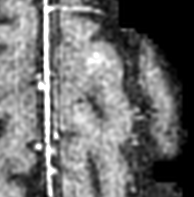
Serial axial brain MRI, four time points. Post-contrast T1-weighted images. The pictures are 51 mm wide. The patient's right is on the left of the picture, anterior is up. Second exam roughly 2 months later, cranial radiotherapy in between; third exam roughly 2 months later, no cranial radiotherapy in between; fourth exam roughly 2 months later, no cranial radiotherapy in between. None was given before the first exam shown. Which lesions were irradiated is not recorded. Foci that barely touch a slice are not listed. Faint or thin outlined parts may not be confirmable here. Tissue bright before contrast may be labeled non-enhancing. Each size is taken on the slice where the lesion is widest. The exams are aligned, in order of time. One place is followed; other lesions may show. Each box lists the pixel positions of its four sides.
First exam: 7 × 4 mm, 0.05 mL, box left=84, top=52, right=105, bottom=74.
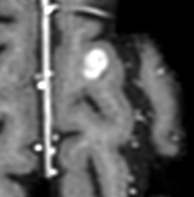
Second exam: 10 × 7 mm, 0.24 mL, box left=81, top=47, right=111, bottom=82.
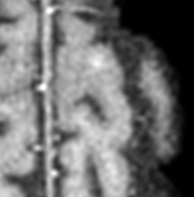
Third exam: 5 × 4 mm, 0.03 mL, box left=89, top=55, right=103, bottom=73.
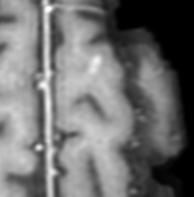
Fourth exam: 6 × 4 mm, 0.05 mL, box left=87, top=55, right=100, bottom=74.
- A metastasis in the left frontal lobe is followed.
- On the second exam, it is larger: 10 mm, previously 7 mm (volume 0.05 to 0.24 mL).
- On the third exam, it is smaller: 5 mm, previously 10 mm (volume 0.24 to 0.03 mL).
- On the fourth exam, it measures 6 mm, previously 5 mm (volume 0.03 to 0.05 mL).